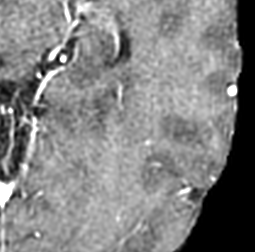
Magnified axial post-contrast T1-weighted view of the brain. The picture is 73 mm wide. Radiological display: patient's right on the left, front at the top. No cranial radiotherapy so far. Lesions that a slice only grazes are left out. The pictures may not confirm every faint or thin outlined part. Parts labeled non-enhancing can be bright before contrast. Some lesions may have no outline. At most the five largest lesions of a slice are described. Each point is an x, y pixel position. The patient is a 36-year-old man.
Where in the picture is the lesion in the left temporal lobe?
(147, 143).
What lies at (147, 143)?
There is a metastatic lesion in the left temporal lobe, measuring 3 mm.
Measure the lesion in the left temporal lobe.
About 3 mm.